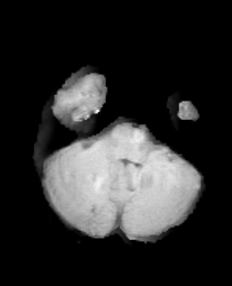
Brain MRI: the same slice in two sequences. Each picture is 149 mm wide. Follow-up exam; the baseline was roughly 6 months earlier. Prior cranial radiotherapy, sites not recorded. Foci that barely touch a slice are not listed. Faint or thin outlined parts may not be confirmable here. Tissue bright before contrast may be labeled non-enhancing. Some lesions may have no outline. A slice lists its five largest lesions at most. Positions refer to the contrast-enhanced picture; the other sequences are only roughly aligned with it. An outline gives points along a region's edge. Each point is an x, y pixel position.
Pre-contrast T1-weighted image.
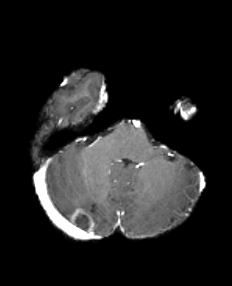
Contrast-enhanced T1-weighted image.
- A ring-enhancing metastasis, 18 × 15 mm, lies in the right cerebellar hemisphere. It is ring-enhancing. In the picture: outline (77, 208) (85, 208) (87, 211) (91, 213) (95, 222) (95, 227) (92, 233) (85, 234) (78, 229) (76, 229) (75, 227) (71, 226) (70, 219) (71, 215).